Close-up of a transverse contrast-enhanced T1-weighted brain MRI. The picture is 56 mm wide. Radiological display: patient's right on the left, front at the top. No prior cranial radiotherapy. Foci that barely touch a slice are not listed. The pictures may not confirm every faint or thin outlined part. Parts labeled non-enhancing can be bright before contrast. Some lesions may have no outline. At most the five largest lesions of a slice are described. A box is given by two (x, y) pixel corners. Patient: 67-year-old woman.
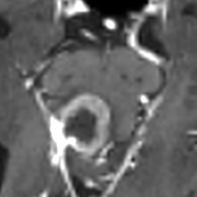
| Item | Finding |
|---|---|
| Lesion 1 | metastatic lesion in the posterior fossa, near the midline, 19 × 17 mm, non-enhancing center; box (53, 95)-(110, 159) |